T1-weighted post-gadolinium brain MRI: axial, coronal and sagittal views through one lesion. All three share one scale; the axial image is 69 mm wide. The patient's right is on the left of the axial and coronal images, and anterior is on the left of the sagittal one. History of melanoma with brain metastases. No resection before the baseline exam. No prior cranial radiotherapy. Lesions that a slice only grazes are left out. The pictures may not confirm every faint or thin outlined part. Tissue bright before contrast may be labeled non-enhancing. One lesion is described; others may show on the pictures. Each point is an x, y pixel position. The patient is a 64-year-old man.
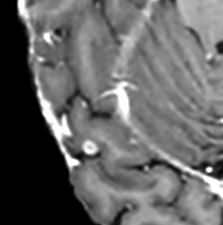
Axial: 6 × 5 mm, (89, 147).
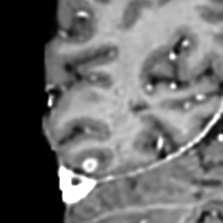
Coronal: 7 × 5 mm, (90, 164).
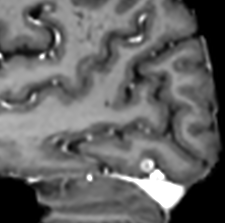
Sagittal: 6 × 6 mm, (146, 164).
{"lesion": "enhancing lesion near the tentorium on the right", "size": "6 × 5 mm axial, 5 mm high, 0.08 mL"}